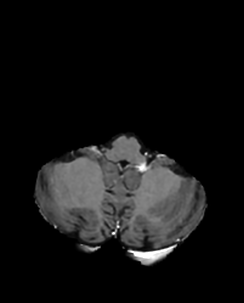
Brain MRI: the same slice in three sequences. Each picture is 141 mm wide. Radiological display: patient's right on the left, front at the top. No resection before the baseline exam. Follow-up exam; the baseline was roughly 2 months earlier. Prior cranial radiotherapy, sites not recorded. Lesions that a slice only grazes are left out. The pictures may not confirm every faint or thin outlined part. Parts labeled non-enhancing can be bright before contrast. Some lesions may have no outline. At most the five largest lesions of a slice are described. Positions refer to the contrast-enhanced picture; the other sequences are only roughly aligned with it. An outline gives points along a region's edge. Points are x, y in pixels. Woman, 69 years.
Post-contrast T1-weighted image.
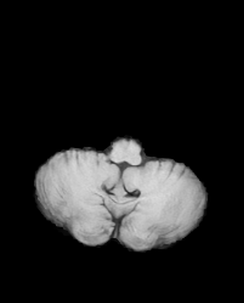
Unenhanced T1-weighted image.
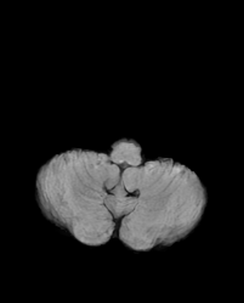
T2 FLAIR image.
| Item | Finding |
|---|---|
| Lesion 1 | metastasis in the left posterior fossa, 8 × 6 mm, no edema outlined; outline 143,162 148,169 141,173 135,166 139,165 |